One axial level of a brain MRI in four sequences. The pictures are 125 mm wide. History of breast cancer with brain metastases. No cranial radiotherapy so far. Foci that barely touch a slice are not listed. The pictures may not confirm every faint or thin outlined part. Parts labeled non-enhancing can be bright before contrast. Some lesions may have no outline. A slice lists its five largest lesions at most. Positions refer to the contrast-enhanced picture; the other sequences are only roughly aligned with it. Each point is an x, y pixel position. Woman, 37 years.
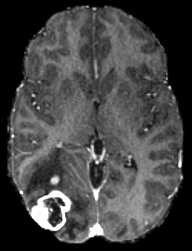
Post-contrast T1-weighted image.
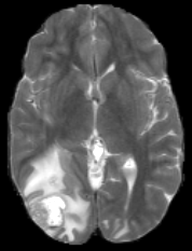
T2-weighted image.
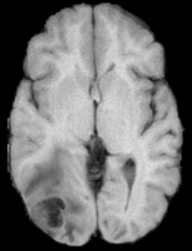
Pre-contrast T1-weighted image.
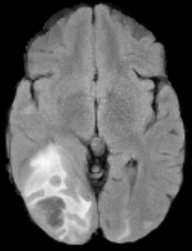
T2 FLAIR image.
Three lesions are outlined on this slice. A metastasis, 28 × 26 mm, lies in the right cerebral hemisphere. It is ring-enhancing. T2/FLAIR-bright signal around it, in keeping with edema, spans 66 × 43 mm. In the picture: (50, 211). In the right temporo-occipital region there is an enhancing metastasis, 9 × 6 mm. The bright T2/FLAIR signal around it joins that of the neighboring lesion. Location in the picture: (54, 181). An enhancing nodule in the left occipital lobe measures 3 mm. Edema of 6 × 4 mm is outlined next to it on this slice. In the picture: (146, 221).